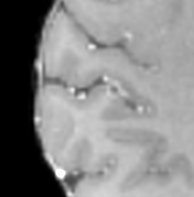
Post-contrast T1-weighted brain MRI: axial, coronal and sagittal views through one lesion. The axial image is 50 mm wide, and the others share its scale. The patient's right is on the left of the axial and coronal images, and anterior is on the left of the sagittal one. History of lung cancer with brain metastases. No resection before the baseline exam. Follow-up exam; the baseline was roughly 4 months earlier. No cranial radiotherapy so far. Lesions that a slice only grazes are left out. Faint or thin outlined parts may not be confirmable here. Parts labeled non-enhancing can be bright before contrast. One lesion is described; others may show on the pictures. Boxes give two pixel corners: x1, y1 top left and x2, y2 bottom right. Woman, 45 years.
Axial: 5 × 4 mm, faint, box x1=107 y1=80 x2=121 y2=99.
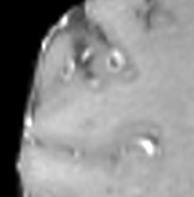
Coronal: 5 × 4 mm, faint, box x1=104 y1=56 x2=121 y2=72.
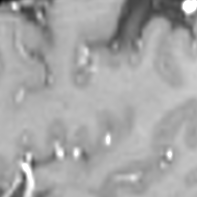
Sagittal: 5 × 5 mm, faint, box x1=80 y1=56 x2=99 y2=72.
- The images show an enhancing metastasis in the right parietal lobe.
- It measures 5 × 4 mm in the axial plane and 4 mm in total height, with a volume of 0.05 mL.